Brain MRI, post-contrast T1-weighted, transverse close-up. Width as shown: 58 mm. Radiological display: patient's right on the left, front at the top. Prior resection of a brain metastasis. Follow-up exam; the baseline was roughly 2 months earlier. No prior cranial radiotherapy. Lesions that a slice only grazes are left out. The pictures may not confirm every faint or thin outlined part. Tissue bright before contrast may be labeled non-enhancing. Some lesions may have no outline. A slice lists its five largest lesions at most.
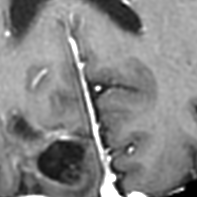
- There is a surgical cavity in the right parieto-occipital region, 24 × 14 mm on this slice.
- There is enhancement along the surgical cavity in the right parietal lobe, measuring 4 mm.